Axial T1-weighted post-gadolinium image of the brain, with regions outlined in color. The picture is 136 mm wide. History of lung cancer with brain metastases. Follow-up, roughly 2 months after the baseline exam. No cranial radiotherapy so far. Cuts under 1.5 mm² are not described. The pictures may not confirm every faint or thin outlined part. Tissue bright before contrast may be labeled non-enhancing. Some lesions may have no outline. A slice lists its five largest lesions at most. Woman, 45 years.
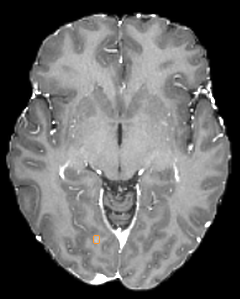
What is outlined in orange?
A lesion, 5 mm, lies near the tentorium on the right. Its enhancement is faint at this level.